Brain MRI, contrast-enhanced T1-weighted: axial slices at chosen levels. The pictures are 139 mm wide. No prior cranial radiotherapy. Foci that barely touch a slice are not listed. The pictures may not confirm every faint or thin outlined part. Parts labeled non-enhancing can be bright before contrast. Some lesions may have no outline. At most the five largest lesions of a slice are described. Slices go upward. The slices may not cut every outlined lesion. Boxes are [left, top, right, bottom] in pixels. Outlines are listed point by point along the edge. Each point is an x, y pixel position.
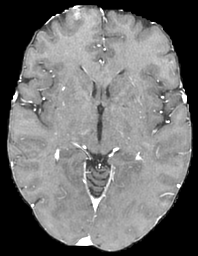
Slice 1: Enhancing nodule in the right frontal lobe, 8 × 6 mm, outline 77,8 80,9 81,18 79,17 78,19 75,19 74,10 76,10; enhancing tissue at the cavity margin in the left frontal lobe, 2 mm, box [171, 61, 173, 63].
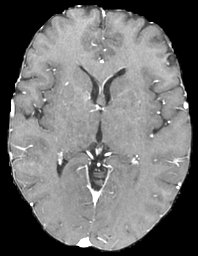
Slice 2: Enhancing tissue at the cavity margin in the left frontal lobe, 2 mm, box [164, 58, 166, 61]; surgical cavity in the left frontal lobe, 6 × 5 mm; outline 173,54 175,55 175,62 167,60 168,56.
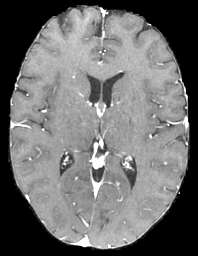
Slice 3: Poorly enhancing lesion in the right temporal lobe, 4 mm, box [21, 148, 24, 153]; surgical cavity in the left frontal lobe, 4 mm; box [171, 56, 175, 61].
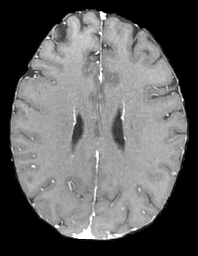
Slice 4: Faint lesion in the left parieto-occipital region, 3 mm, box [121, 207, 125, 211].
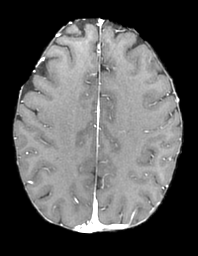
Slice 5: Lesion in the left frontal lobe, 2 mm, box [113, 67, 116, 70].
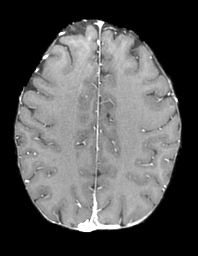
Slice 6: Lesion in the left frontal lobe, 2 mm, box [171, 106, 174, 108].
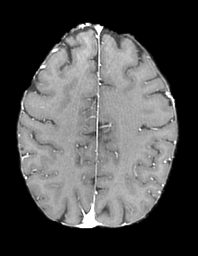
Slice 7: Faint lesion in the right cerebral hemisphere, 3 mm, box [85, 125, 88, 128].
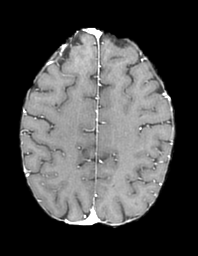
Slice 8: No metastasis is outlined at this level.
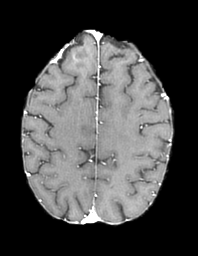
Slice 9: Metastasis in the right frontal lobe, 7 × 4 mm, outline 75,54 75,57 78,59 79,62 74,61 72,58 72,55.
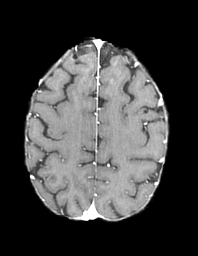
Slice 10: Lesion in the right frontal lobe, 5 × 2 mm, outline 73,54 72,57 74,58 74,61 72,61 71,59 71,55; largely non-enhancing lesion in the left frontal lobe, 3 mm, box [144, 109, 148, 112].
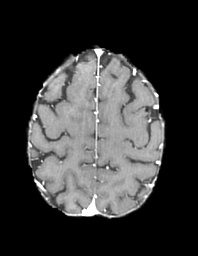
Slice 11: Largely non-enhancing lesion in the left frontal lobe, 5 mm, box [144, 108, 148, 114].
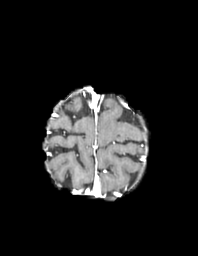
Slice 12: Faint lesion in the left frontoparietal region, 3 mm, box [116, 139, 120, 141].
- Outlined metastases on these slices: ten.
- The largest by volume, 8 × 6 mm, is in the right frontal lobe.
- Surgical cavity in the left frontal lobe, 6 × 5 mm, with 0.01 mL of enhancing tissue at its margin.
- Surgical cavity in the right frontal lobe, 4 mm, with 0.004 mL of enhancing tissue at its margin.
- Surgical cavity in the right frontal lobe, 4 mm, with no outlined tumor touching it.
- Surgical cavity in the right parietal lobe, 4 mm, with no outlined tumor touching it.
- Surgical cavity in the right subinsular region, 4 mm, with no outlined tumor touching it.